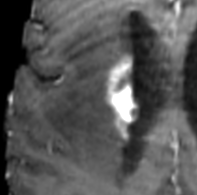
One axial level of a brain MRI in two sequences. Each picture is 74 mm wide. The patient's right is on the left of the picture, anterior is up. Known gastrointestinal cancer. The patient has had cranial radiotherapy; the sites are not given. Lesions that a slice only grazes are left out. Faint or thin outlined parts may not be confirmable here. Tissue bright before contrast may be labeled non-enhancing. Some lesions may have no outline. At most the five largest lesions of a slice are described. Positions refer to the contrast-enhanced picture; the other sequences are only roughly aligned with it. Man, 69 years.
Contrast-enhanced T1-weighted image.
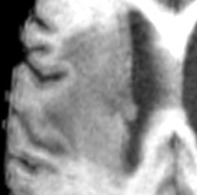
Unenhanced T1-weighted image.
- An enhancing mass in the right cerebral hemisphere measures 33 × 16 mm. A non-enhancing core lies within it.